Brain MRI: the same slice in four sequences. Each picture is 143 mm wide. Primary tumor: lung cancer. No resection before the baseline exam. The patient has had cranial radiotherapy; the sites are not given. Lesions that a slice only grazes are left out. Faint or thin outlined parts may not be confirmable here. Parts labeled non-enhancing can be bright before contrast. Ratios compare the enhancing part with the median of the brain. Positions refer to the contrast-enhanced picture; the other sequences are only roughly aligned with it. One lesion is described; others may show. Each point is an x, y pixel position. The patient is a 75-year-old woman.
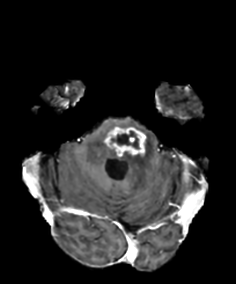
T1-weighted post-gadolinium image.
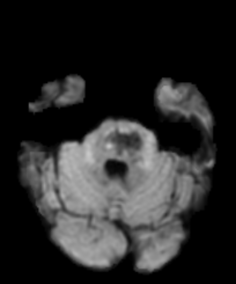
Diffusion-weighted image.
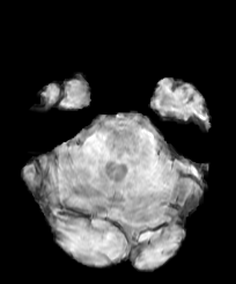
Susceptibility-weighted image.
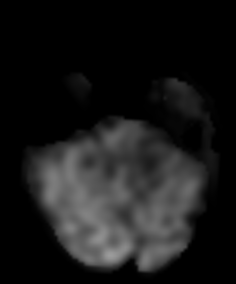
ASL perfusion image.
- An enhancing lesion in the brainstem measures 27 × 20 mm. A non-enhancing core lies within it. In the picture: (131, 140).
- There is no marked susceptibility signal loss in it.
- The ASL signal of the enhancing part is about 0.7 times that of brain.